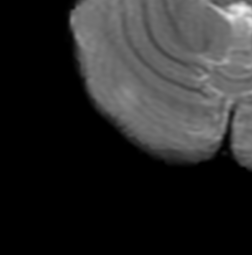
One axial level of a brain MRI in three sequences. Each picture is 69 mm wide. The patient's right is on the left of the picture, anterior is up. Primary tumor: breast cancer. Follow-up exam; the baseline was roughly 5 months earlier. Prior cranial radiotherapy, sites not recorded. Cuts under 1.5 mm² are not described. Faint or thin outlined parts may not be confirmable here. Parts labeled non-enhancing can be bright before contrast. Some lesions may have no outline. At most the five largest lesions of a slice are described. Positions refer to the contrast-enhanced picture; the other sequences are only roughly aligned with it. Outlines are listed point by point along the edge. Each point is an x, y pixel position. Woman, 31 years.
T2-weighted image.
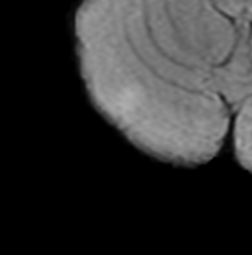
T2 FLAIR image.
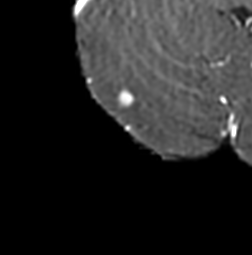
Contrast-enhanced T1-weighted image.
An enhancing nodule in the right cerebellar hemisphere measures 6 × 6 mm. Position: outline 122,88 128,88 137,98 130,109 121,108 116,102 116,94.